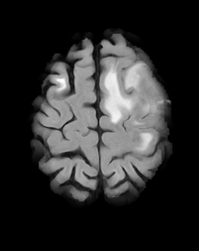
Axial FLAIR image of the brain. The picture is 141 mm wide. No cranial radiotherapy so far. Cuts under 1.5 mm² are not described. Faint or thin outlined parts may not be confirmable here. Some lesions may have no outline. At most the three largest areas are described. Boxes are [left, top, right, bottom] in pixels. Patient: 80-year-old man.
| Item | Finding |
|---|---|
| Edema 1 | 48 × 45 mm in the left frontal lobe; box [103, 62, 162, 123] |
| Edema 2 | 15 × 10 mm in the left frontoparietal region; box [137, 132, 152, 152] |
| Edema 3 | 11 × 9 mm; box [55, 77, 66, 92] |